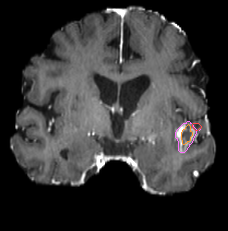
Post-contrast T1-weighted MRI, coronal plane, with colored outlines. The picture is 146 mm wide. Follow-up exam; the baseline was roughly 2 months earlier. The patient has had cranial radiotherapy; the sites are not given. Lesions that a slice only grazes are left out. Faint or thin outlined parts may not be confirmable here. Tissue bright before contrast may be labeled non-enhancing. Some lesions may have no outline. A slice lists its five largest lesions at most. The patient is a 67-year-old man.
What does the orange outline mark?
The non-enhancing core, 13 × 7 mm.
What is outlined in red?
A resection cavity of 6 × 4 mm lies in the left frontotemporal region.
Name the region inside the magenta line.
There is enhancement along the surgical cavity in the left temporo-insular region, measuring 20 × 13 mm. It is ring-enhancing.